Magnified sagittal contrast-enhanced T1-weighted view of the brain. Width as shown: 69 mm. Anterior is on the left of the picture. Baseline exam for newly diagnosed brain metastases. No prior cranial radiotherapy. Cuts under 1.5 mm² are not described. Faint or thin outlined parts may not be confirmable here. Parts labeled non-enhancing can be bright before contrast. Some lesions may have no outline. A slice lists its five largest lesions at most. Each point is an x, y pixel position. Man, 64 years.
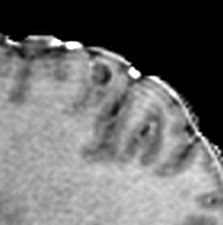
There is a metastatic lesion in the left frontoparietal region, measuring 10 × 10 mm. In the picture: (102, 73).